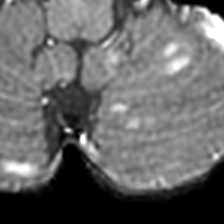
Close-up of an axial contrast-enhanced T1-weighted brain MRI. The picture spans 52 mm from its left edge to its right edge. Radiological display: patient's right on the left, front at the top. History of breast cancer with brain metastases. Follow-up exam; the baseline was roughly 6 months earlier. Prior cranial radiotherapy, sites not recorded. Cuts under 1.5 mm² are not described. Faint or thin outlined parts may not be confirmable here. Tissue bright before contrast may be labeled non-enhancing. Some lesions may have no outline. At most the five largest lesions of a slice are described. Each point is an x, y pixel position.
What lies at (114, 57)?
An enhancing metastasis in the left medial cerebellum measures 2 mm.